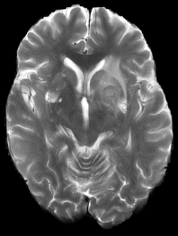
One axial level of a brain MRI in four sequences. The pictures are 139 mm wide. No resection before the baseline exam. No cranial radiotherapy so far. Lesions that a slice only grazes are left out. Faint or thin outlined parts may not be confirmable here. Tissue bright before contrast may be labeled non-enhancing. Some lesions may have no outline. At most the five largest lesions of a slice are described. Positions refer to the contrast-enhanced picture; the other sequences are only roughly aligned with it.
T2-weighted image.
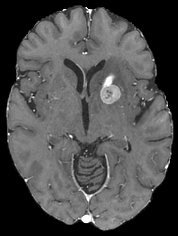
Post-contrast T1-weighted image.
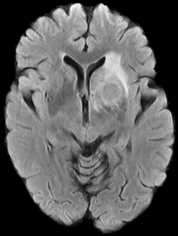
T2 FLAIR image.
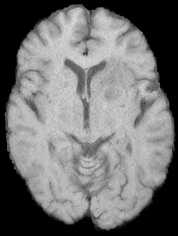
Unenhanced T1-weighted image.
An enhancing metastasis in the left deep gray matter measures 26 × 17 mm. It has a non-enhancing center. T2/FLAIR-bright signal around it, in keeping with edema, spans 49 × 30 mm.